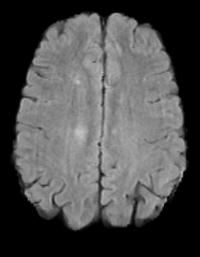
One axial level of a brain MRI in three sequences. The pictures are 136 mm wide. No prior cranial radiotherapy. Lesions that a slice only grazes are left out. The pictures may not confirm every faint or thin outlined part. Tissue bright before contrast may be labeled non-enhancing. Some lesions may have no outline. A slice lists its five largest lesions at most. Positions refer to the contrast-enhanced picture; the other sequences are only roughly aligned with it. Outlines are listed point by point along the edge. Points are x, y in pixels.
T2 FLAIR image.
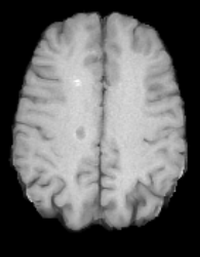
Pre-contrast T1-weighted image.
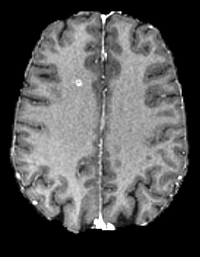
T1-weighted post-gadolinium image.
An enhancing lesion, 7 × 5 mm, lies in the right frontal lobe. It has a part labeled non-enhancing. Location in the picture: outline 76,79 82,80 83,85 82,86 76,86 76,84 73,82 73,80.